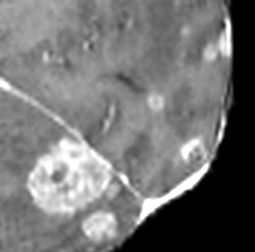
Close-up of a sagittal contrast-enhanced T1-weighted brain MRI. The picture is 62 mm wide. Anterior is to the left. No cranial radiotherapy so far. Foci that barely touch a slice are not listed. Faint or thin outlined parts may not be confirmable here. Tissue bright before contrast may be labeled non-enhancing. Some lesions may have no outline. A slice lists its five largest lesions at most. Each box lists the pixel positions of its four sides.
{"lesion 1": "enhancing mass in the right cerebellar hemisphere, 28 × 21 mm, small non-enhancing parts; box left=28, top=137, right=118, bottom=247", "lesion 2": "enhancing lesion in the right occipital lobe, 5 × 5 mm; box left=146, top=92, right=167, bottom=112", "lesion 3": "metastasis in the right occipital lobe, 9 × 8 mm, with a part labeled non-enhancing; box left=172, top=126, right=204, bottom=161", "lesion 4": "metastasis in the right occipital region, 8 × 6 mm; box left=204, top=34, right=230, bottom=60"}